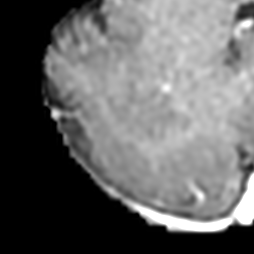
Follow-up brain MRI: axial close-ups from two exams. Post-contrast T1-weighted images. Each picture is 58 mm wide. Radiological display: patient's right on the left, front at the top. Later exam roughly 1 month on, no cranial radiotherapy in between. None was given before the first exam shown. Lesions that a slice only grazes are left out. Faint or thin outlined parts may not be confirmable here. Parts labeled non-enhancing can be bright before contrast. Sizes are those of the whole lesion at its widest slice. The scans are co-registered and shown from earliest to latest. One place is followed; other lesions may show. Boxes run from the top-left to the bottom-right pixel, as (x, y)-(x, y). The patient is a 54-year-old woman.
First exam: 3 mm, 0.01 mL, box (161, 82)-(172, 94).
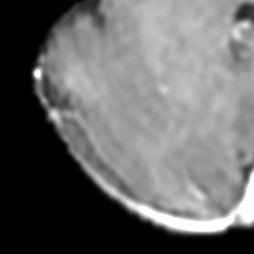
Second exam: 4 mm, 0.02 mL, faint, box (155, 81)-(170, 96).
A lesion in the right cerebellar hemisphere is followed. On the second exam, it measures 4 mm against 3 mm before (volume 0.01 to 0.02 mL).